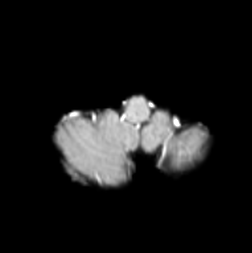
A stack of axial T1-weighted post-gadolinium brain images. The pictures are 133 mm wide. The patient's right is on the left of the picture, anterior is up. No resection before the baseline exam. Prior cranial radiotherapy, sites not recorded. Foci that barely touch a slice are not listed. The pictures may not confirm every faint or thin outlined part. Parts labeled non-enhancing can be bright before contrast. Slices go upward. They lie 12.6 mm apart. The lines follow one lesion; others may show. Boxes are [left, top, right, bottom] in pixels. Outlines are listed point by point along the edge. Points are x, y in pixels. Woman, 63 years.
Slice 1: the lesion has no outline here.
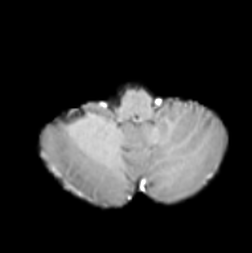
Slice 2: 41 mm long and up to 4 mm thick, faint, outline 40,151 46,152 46,154 49,156 49,159 58,169 62,171 63,175 70,183 84,192 91,201 96,201 97,205 89,204 82,197 77,196 75,193 72,193 69,190 63,190 62,180 59,177 54,177 53,173 46,166 46,163 41,160.
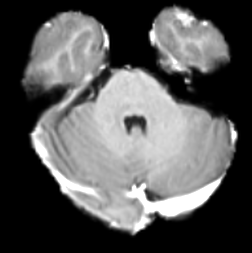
Slice 3: 50 mm from end to end in five parts, largest parts at box [30, 128, 44, 157] and box [46, 165, 49, 169] and (62, 191).
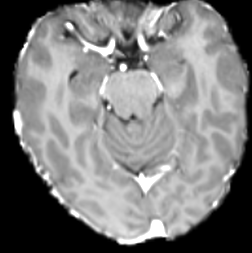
Slice 4: 87 mm from end to end in two parts, parts at outline 15,108 22,112 22,141 31,147 37,164 46,170 50,181 61,195 81,213 92,218 103,230 107,230 107,235 93,231 81,219 73,217 70,210 50,193 52,189 46,186 45,181 37,174 30,159 20,147 18,136 14,133 13,112 and box [111, 237, 115, 239].
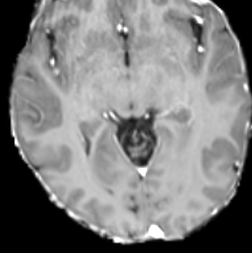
Slice 5: 94 mm from end to end in two parts, parts at outline 9,109 13,111 15,114 15,128 17,130 17,136 20,143 20,149 22,151 22,153 26,156 28,158 28,160 30,161 30,166 23,161 22,156 20,155 20,151 14,143 14,138 13,136 10,134 10,113 and outline 33,169 40,171 46,184 68,210 79,214 81,217 85,217 90,223 97,223 99,227 105,227 112,235 125,237 125,244 115,243 104,233 99,235 97,232 90,230 84,223 81,224 72,219 66,213 65,209 62,209 53,201 49,200 49,194 33,174.
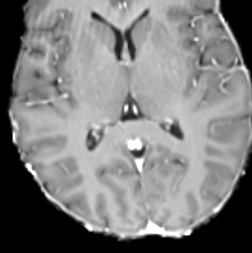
Slice 6: 82 mm from end to end in three parts, parts at box [9, 112, 18, 144] and outline 19,151 26,156 24,160 27,161 43,178 44,186 47,191 51,192 69,209 79,214 87,222 92,223 94,226 101,227 103,231 88,231 83,226 82,222 70,217 68,214 64,213 61,209 57,209 57,206 45,196 44,192 41,190 37,181 33,178 33,176 27,169 27,167 24,165 24,162 18,154 and box [106, 227, 110, 231].
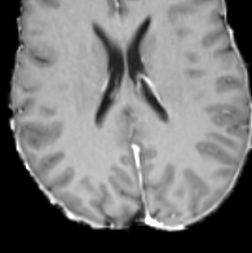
Slice 7: 76 mm from end to end in two parts, parts at box [9, 118, 15, 130] and outline 15,135 18,135 18,142 23,150 24,155 27,158 28,163 36,171 37,176 45,184 46,188 53,194 54,198 61,200 74,214 79,217 93,219 95,222 102,223 103,227 94,230 87,224 67,218 66,212 59,205 50,203 49,198 32,178 30,172 26,169 22,159 19,156 17,151 17,144 14,142.
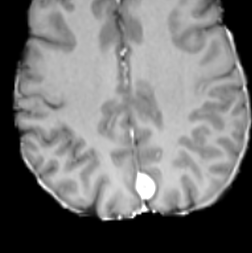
Slice 8: 44 mm from end to end in three parts, parts at outline 22,153 27,155 28,159 30,160 32,162 32,164 34,165 33,170 30,169 30,168 24,161 22,157 and outline 36,176 42,179 51,190 56,193 58,193 58,194 62,197 62,199 64,201 66,201 67,205 63,206 51,193 47,192 44,188 41,186 and box [77, 210, 79, 213].
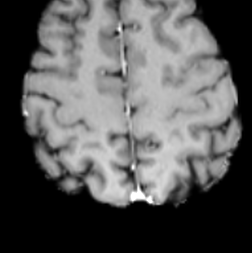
Slice 9: the lesion has no outline here.
{"lesion": "thin, surface-based enhancing metastasis on the right", "size": "94 mm in the axial plane and 90 mm in height, 14 mL"}